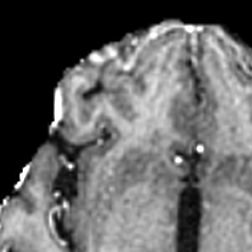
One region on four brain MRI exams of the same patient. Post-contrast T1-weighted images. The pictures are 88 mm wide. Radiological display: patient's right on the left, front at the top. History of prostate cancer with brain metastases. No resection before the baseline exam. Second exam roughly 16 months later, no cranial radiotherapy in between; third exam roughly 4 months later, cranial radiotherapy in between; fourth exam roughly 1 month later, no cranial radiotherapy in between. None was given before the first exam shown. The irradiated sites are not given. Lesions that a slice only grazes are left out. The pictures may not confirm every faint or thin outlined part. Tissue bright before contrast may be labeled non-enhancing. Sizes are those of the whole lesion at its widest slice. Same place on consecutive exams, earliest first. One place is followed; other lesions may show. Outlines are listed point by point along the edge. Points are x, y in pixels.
First exam: 11 mm across, 0.21 mL, outline (113, 41) (118, 43) (114, 54) (107, 54) (104, 61) (95, 61) (91, 58) (90, 53) (93, 49) (110, 45).
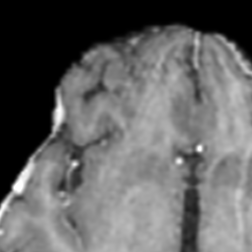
Second exam: no lesion outlined at this place.
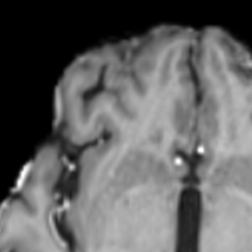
Third exam: no lesion outlined at this place.
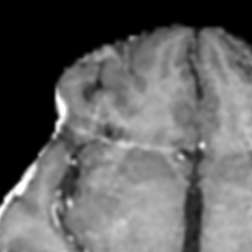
Fourth exam: no lesion outlined at this place.
Findings: The images follow a sheet-like enhancing lesion over the right frontal region. On the second exam, it has no outline now; it measured 11 mm. On the third exam, it still has no outline. On the fourth exam, it still has no outline.